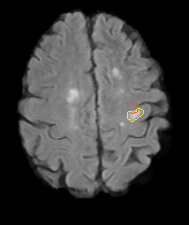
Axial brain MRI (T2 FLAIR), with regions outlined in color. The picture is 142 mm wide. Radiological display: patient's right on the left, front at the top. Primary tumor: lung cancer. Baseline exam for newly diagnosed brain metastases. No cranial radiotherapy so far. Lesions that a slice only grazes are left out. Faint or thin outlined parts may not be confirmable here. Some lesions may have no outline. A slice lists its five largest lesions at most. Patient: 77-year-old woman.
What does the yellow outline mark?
Edema, covering 0.6 cm² of this slice.
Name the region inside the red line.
A metastasis, 7 × 6 mm, lies in the left frontal lobe.